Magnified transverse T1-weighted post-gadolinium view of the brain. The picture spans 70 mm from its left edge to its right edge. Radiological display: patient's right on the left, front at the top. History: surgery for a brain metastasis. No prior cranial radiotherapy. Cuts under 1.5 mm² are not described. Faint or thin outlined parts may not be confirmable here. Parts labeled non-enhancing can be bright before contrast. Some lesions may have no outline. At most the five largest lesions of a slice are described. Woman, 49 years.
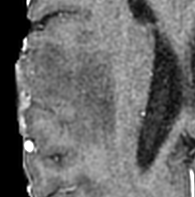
Postoperative cavity in the right frontoparietal region, 17 × 10 mm.